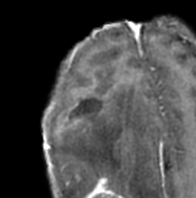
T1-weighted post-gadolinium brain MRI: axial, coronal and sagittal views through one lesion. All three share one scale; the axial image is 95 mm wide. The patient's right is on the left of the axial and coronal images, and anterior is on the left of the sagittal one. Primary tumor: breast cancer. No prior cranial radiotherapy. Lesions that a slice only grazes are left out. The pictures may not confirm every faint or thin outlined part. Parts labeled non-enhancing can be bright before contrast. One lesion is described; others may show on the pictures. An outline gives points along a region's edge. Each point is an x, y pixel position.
Axial: 20 × 12 mm, faint, outline 75,103 78,103 77,107 67,112 62,117 68,117 68,124 72,123 77,118 83,118 85,122 77,130 67,130 59,139 55,136 56,122 60,119 58,118 64,110.
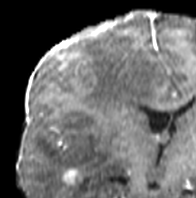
Coronal: 14 × 9 mm, outline 64,46 68,47 68,52 78,50 81,52 81,56 79,59 71,60 65,70 58,71 58,66 62,63 62,62 56,56 60,55 64,51.
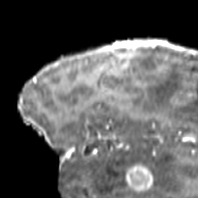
Sagittal: 19 mm long and up to 5 mm thick, outline 126,46 135,46 139,54 132,58 130,66 127,69 122,70 120,73 121,75 108,75 113,67 110,57 113,56 115,52 125,52, with a gap at outline 117,56 120,63 120,61 123,59 126,60 126,62 122,65 116,66 114,62 114,57.
- There is enhancement along the surgical cavity in the right frontal lobe.
- It extends over 20 mm in the axial plane and 19 mm in height; volume 0.73 mL.